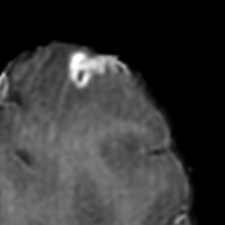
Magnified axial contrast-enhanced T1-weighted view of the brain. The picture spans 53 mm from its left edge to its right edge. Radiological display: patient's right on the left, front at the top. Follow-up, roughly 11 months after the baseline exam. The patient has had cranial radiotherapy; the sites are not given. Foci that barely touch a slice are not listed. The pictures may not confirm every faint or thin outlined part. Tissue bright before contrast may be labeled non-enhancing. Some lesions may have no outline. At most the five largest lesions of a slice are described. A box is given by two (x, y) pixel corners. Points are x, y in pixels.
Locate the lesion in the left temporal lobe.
Box (67, 49)-(106, 91).
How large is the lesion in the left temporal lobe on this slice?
About 11 × 10 mm.